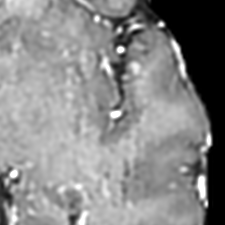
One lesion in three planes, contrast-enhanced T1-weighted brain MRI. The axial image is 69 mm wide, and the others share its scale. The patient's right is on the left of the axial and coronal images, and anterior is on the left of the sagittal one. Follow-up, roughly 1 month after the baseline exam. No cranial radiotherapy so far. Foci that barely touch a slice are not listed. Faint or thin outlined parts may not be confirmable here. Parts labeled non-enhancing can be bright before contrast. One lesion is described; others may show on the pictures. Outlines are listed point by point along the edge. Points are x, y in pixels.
Axial: 5 × 4 mm, outline 133,60 142,65 139,75 133,75 128,68 128,62.
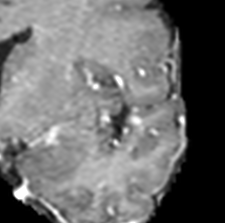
Coronal: 5 × 4 mm, outline 128,113 139,113 143,124 129,126.
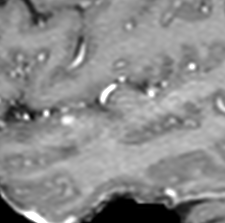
Sagittal: 5 × 5 mm, outline 61,114 74,114 76,125 63,127.
The images show an enhancing nodule in the left frontotemporal region. It measures 5 × 4 mm in the axial plane and 4 mm in total height, with a volume of 0.04 mL.